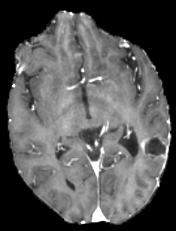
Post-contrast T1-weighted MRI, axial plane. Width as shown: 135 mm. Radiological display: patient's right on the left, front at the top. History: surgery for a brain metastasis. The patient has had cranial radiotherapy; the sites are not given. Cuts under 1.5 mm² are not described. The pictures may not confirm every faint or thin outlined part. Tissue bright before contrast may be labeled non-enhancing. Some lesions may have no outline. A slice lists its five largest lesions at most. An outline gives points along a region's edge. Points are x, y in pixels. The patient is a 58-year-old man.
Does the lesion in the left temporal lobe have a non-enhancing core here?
No non-enhancing core is outlined in it.
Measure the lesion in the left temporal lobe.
About 23 mm long and up to 5 mm thick.
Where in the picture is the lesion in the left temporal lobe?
Outline 159,133 166,140 168,146 167,155 165,158 161,158 160,160 153,161 154,159 153,157 152,158 152,160 149,160 147,157 143,155 140,148 140,142 145,137, except outline 155,137 158,137 159,140 164,142 164,145 166,146 166,152 164,154 160,155 154,155 153,154 149,157 145,152 145,144 148,143 149,141.